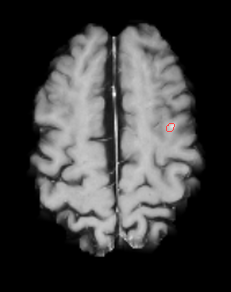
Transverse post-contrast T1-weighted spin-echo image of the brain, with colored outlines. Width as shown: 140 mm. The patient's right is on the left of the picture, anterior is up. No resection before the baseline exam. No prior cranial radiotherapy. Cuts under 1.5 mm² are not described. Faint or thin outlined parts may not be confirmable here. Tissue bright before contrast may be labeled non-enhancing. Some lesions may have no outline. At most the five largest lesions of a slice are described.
Red: tumor.
There is an enhancing lesion in the left frontal lobe, measuring 6 × 4 mm.